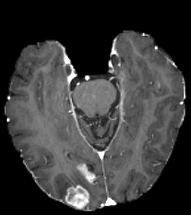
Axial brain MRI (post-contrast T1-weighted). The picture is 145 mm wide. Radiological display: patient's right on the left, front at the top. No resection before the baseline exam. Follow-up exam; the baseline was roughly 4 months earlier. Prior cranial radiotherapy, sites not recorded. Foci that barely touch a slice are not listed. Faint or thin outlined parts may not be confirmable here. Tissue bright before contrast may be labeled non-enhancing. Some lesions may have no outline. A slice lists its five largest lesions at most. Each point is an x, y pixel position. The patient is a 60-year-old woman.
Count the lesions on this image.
Two: 22 × 19 mm in the right parieto-occipital region and 21 × 10 mm in the right parieto-occipital region.
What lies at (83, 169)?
A metastasis, 21 × 10 mm, lies in the right parieto-occipital region.